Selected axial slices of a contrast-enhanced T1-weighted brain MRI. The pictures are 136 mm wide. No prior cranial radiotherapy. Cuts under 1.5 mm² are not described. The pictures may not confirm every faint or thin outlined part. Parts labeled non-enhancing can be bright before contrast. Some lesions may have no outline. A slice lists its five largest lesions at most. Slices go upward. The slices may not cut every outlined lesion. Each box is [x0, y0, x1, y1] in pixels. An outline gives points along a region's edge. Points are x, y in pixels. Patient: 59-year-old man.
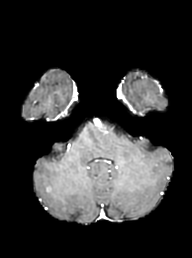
Slice 1: Enhancing metastasis in the right cerebellar hemisphere, 6 × 5 mm.
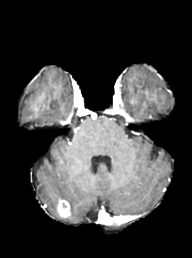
Slice 2: Enhancing lesion in the right cerebellar hemisphere, 16 × 11 mm.
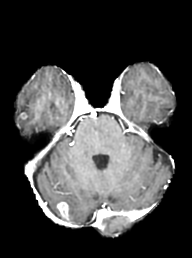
Slice 3: Enhancing nodule in the right temporal lobe, 6 × 6 mm; metastasis in the right cerebellar hemisphere, 14 × 9 mm.
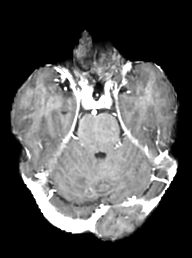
Slice 4: Lesion in the right medial cerebellum, 8 × 8 mm in two parts, parts at box [84, 189, 88, 193] and box [88, 187, 94, 198].
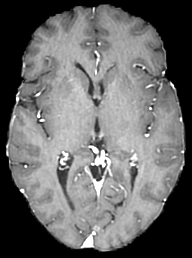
Slice 5: Metastasis in the paramedian occipital region, 6 × 5 mm.
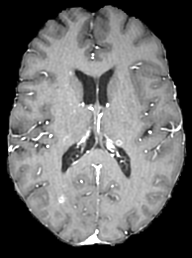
Slice 6: Metastasis in the right parieto-occipital region, 7 × 6 mm; enhancing nodule in the left deep gray matter, 6 × 5 mm.
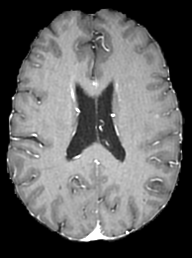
Slice 7: Faint lesion in the left frontoparietal region, 4 mm, box [154, 114, 159, 119].
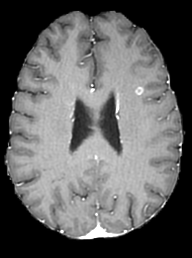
Slice 8: Enhancing lesion in the left frontal lobe, 8 × 6 mm.
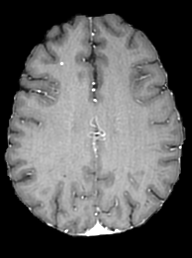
Slice 9: Metastasis in the right frontal lobe, 4 mm.
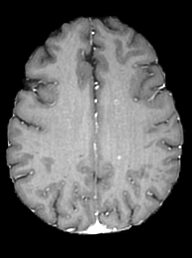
Slice 10: Faint lesion in the left frontal lobe, 5 mm, box [114, 99, 120, 105]; metastasis in the left parietal lobe, 4 mm; poorly enhancing lesion in the left parieto-occipital region, 3 mm, box [121, 208, 125, 212].
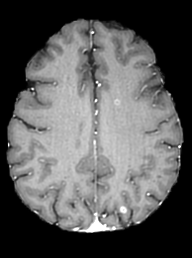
Slice 11: Faint lesion in the left frontal lobe, 6 × 5 mm, box [114, 99, 121, 106]; metastasis in the left parieto-occipital region, 7 × 6 mm.
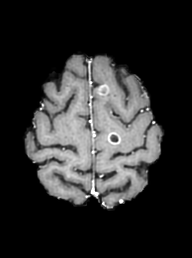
Slice 12: Enhancing metastasis in the right parietal lobe, 2 mm; enhancing nodule in the left frontal lobe, 10 × 9 mm; enhancing metastasis in the left frontoparietal region, 11 × 10 mm.
Findings: Outlined metastases on these slices: 16. The largest by volume, 16 × 11 mm, is in the right cerebellar hemisphere.
Impression: Multiple brain metastases.